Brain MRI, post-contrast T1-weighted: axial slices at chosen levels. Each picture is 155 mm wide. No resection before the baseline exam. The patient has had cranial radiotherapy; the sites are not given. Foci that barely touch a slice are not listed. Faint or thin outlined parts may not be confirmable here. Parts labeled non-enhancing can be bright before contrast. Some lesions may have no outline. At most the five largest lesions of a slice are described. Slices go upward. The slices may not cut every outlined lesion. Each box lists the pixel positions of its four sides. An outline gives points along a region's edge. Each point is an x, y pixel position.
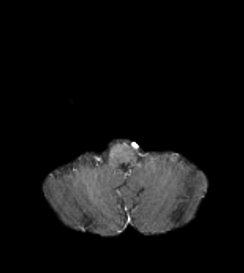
Slice 1: No metastasis is outlined at this level.
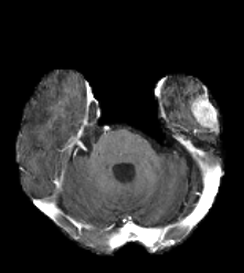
Slice 2: No lesion marked on this slice.
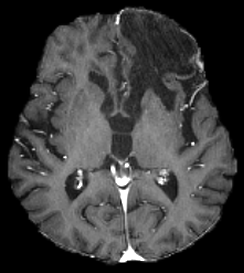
Slice 3: No metastasis recorded here.
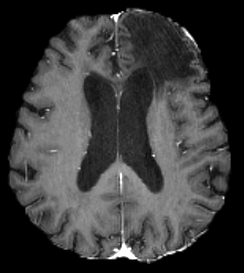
Slice 4: Plaque-like enhancing deposit over the left frontal region, 16 mm from end to end in two parts, parts at outline (183, 27) (187, 29) (188, 30) (188, 32) (190, 33) (192, 36) (193, 36) (193, 40) (189, 37) (188, 37) (185, 33) (183, 32) and outline (195, 44) (197, 44) (198, 47) (196, 47).
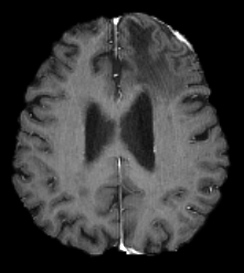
Slice 5: Plaque-like enhancing deposit over the left frontal region, 20 mm long and up to 4 mm thick, outline (170, 30) (173, 30) (175, 32) (179, 32) (179, 34) (180, 35) (182, 35) (185, 38) (185, 39) (188, 41) (188, 43) (190, 44) (191, 48) (193, 51) (188, 50) (187, 46) (185, 44) (182, 43) (182, 42) (180, 41) (178, 38) (173, 35) (173, 34) (170, 32).
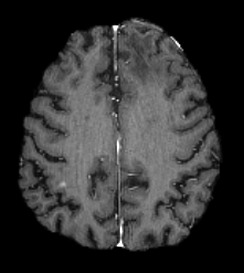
Slice 6: Enhancing metastasis in the right parietal lobe, 6 × 5 mm, outline (62, 180) (65, 180) (66, 182) (66, 187) (60, 188) (58, 184) (61, 182); thin, surface-based enhancing metastasis over the left frontal region, 6 × 2 mm, (176, 42).
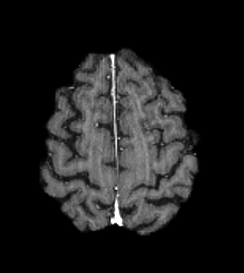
Slice 7: No metastasis is outlined at this level.
Findings: The exam shows two outlined metastases, 0.60 mL in all. The largest by volume lies over the left frontal region and measures 20 × 5 mm.
Impression: Multiple brain metastases.